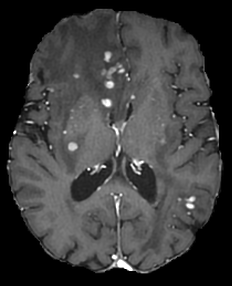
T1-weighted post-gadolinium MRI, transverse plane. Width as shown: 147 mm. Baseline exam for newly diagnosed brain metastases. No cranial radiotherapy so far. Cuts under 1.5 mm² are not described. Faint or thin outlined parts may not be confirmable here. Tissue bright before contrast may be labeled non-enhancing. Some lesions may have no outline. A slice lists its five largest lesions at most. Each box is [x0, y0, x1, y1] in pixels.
- 12 metastases lie at this level.
- In the right subinsular region there is an enhancing nodule, 6 × 6 mm. Location in the picture: box [68, 143, 77, 152].
- There is an enhancing metastasis near the midline, measuring 24 × 15 mm in six parts. Position: largest parts at box [105, 52, 112, 62] and box [105, 81, 114, 89] and box [108, 68, 116, 74].
- An enhancing nodule, 8 × 6 mm, lies in the right cerebral hemisphere. Location in the picture: box [102, 98, 112, 107].
- In the left deep gray matter there is an enhancing metastasis, 3 mm. Location in the picture: box [131, 95, 135, 98].
- There is an enhancing lesion in the left temporoparietal region, measuring 12 × 9 mm in two parts. Position: parts at box [178, 198, 181, 201] and box [186, 196, 196, 209].